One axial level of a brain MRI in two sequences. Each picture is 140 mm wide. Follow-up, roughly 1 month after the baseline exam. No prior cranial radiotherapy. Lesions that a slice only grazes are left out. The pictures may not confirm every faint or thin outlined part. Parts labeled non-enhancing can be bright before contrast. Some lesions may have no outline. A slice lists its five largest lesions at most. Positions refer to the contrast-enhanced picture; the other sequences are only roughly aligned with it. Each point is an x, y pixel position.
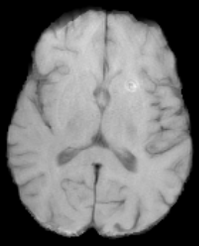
Pre-contrast T1-weighted image.
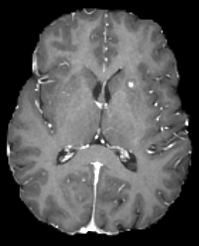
Post-contrast T1-weighted image.
Findings: A metastasis in the left deep gray matter measures 11 × 8 mm. It has a part labeled non-enhancing. Location in the picture: (132, 86). A faint lesion in the left fronto-insular region measures 2 mm. Location in the picture: (148, 71).
Impression: Multiple brain metastases.